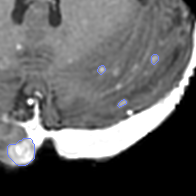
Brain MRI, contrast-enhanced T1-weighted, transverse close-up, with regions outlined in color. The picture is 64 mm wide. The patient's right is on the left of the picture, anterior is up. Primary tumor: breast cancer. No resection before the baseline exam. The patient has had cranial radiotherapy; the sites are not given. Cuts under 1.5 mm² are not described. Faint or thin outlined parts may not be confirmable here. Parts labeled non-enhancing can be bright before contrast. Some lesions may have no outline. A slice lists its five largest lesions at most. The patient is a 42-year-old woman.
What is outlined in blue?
An enhancing lesion near the midline measures 9 × 9 mm. There is an enhancing nodule in the left cerebellar hemisphere, measuring 3 mm. There is an enhancing lesion in the left cerebellar hemisphere, measuring 3 mm. In the left cerebellar hemisphere there is a metastasis, 3 mm.